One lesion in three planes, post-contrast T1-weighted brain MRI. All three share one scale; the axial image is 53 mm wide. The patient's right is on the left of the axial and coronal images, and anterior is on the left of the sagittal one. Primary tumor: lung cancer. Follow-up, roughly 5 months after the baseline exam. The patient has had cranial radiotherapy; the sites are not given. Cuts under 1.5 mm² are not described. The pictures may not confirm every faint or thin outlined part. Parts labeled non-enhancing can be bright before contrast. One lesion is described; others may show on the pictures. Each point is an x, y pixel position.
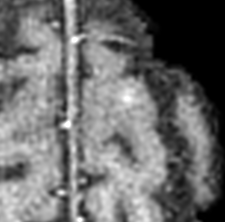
Axial: 5 × 4 mm, (126, 95).
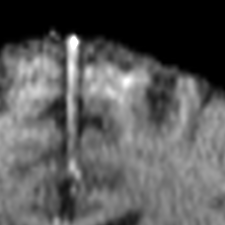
Coronal: 4 mm, (125, 83).
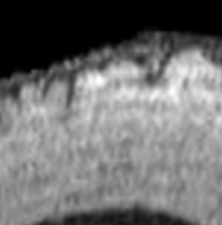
Sagittal: 6 × 4 mm, (93, 82).
- The images show an enhancing nodule in the left frontal lobe.
- It measures 5 × 4 mm in the axial plane and 4 mm in total height, with a volume of 0.03 mL.